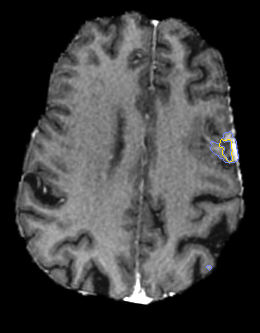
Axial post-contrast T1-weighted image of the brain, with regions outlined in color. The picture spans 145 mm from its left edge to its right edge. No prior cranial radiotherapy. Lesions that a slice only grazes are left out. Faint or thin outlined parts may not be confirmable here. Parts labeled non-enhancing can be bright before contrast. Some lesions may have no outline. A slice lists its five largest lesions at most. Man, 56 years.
Blue: tumor; yellow: surgical cavity.
Postoperative cavity in the left frontal lobe, 13 × 7 mm. There is an enhancing metastasis in the left parietal lobe, measuring 3 mm. Enhancement along the surgical cavity in the left frontal lobe measures 18 × 15 mm in two parts.